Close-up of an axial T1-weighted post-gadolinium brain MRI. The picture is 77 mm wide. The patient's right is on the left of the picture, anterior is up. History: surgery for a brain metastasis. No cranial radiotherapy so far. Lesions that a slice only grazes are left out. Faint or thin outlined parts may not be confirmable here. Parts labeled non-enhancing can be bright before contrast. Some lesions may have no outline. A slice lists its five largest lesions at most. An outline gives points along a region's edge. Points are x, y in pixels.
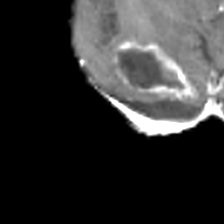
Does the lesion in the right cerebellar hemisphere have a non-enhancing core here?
No non-enhancing core is outlined in it.
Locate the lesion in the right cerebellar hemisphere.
Outline 124,40 157,42 187,72 187,79 199,92 197,100 187,97 180,103 124,87 111,61 112,48, except outline 128,48 135,48 142,53 151,53 157,60 172,69 172,73 184,83 184,88 151,87 144,89 133,87 126,80 122,69 117,66 118,53 124,52.